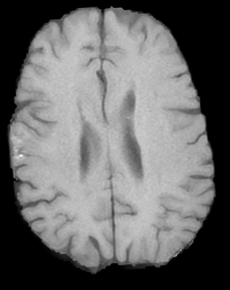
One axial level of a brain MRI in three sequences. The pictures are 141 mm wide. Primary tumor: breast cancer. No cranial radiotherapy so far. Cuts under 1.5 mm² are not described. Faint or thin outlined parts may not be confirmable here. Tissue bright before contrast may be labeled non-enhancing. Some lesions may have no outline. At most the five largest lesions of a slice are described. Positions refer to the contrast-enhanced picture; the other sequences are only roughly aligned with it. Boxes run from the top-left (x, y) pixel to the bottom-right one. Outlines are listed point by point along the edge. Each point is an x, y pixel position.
Unenhanced T1-weighted image.
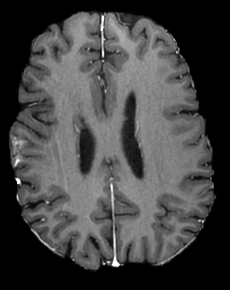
Contrast-enhanced T1-weighted image.
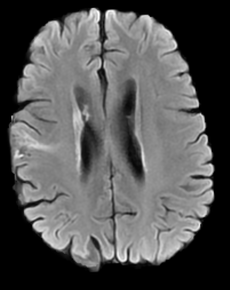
FLAIR image.
- A resection cavity of 10 × 7 mm lies in the right frontoparietal region. T2/FLAIR-bright signal of 10 × 6 mm, edema or treatment change, borders it. Position: parts at outline 12,136 17,136 17,138 18,139 20,139 24,142 24,144 22,144 21,145 22,147 21,148 16,148 15,149 17,152 15,152 14,150 14,146 15,145 11,141 11,137 and outline 19,154 24,154 25,159 22,161 15,159 15,155 and outline 21,126 25,129 25,130 30,134 30,136 26,139 23,139 23,136 25,134 22,131 21,132 21,135 20,136 17,135 18,133 18,129.
- Enhancement along the surgical cavity, 4 mm, lies over the right parietal region. In the picture: box (15, 160) to (19, 167).